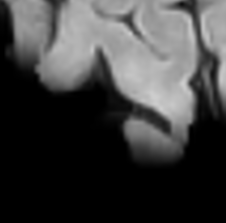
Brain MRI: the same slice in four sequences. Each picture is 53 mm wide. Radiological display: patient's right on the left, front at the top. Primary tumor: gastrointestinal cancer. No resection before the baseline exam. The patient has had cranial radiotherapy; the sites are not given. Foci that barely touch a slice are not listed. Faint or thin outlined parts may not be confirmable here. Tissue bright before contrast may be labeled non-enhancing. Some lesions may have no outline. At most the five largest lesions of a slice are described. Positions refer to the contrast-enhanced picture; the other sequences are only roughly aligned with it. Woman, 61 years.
T2 FLAIR image.
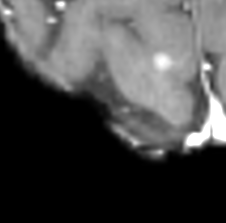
T1-weighted post-gadolinium image.
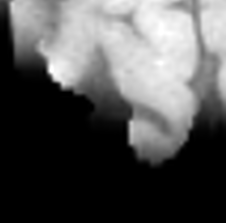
Unenhanced T1-weighted image.
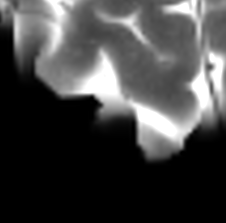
T2-weighted image.
An enhancing lesion in the right frontoparietal region measures 5 × 5 mm.